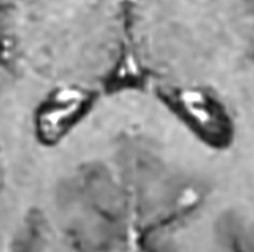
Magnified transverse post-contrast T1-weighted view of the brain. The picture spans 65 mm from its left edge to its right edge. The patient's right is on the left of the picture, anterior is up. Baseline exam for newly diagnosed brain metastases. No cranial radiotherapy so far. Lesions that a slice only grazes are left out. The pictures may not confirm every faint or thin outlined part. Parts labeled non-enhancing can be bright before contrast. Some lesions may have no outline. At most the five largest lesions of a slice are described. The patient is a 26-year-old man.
{"lesion 1": "enhancing lesion in the left parietal lobe, 6 × 5 mm"}